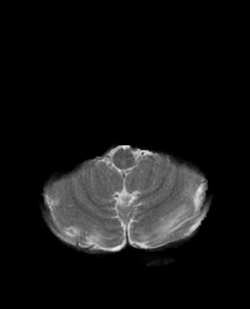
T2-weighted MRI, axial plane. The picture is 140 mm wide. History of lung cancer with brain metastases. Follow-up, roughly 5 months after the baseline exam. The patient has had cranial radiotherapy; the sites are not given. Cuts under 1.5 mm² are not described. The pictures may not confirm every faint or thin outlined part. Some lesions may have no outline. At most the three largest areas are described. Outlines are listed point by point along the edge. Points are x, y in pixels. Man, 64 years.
{"edema 1": "15 × 10 mm in the right cerebellar hemisphere; outline 67,222 81,222 85,224 86,233 80,237 71,238 60,229 63,228"}